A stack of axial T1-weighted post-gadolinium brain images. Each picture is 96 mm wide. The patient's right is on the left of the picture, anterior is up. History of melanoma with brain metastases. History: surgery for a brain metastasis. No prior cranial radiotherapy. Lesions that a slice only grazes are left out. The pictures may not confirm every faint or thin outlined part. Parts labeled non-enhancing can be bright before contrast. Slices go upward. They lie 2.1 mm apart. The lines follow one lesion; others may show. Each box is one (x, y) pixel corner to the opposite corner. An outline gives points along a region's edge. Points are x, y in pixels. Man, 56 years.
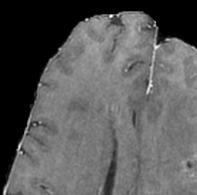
Slice 1: the lesion has no outline here.
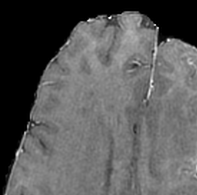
Slice 2: 4 mm, with a part labeled non-enhancing, box (120, 13) to (127, 20).
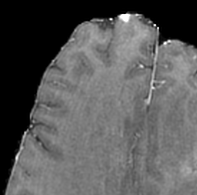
Slice 3: 7 × 5 mm, outline 122,13 130,13 129,21 121,21 117,18.
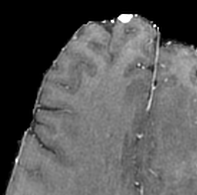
Slice 4: 9 × 5 mm, with a part labeled non-enhancing, outline 122,13 129,13 133,16 127,23 117,21 115,16.
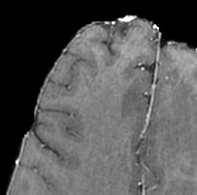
Slice 5: 8 × 4 mm, with a part labeled non-enhancing, outline 125,14 133,15 134,18 130,21 118,21 118,16.
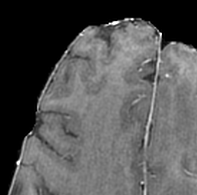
Slice 6: 4 mm, box (120, 16) to (129, 21).
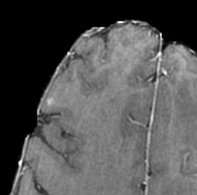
Slice 7: the lesion has no outline here.
There is a metastatic lesion at the surface of the right frontal region. It measures 9 × 5 mm in the axial plane and 10 mm in total height, with a volume of 0.19 mL. The part labeled non-enhancing makes up 59% of its volume.